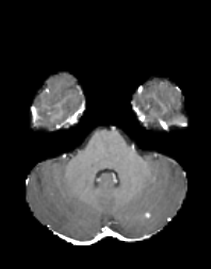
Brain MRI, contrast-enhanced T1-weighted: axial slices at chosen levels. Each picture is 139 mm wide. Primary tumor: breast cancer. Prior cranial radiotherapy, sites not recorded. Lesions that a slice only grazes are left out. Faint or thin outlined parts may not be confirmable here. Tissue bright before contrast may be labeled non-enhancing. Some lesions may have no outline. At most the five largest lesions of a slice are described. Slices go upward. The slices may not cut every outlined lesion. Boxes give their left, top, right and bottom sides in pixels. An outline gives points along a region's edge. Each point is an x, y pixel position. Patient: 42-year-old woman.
Slice 1: Enhancing nodule in the left cerebellar hemisphere, 5 mm.
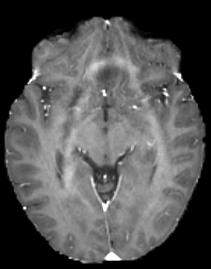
Slice 2: No metastasis is outlined at this level.
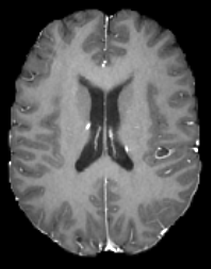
Slice 3: No metastasis is outlined at this level.
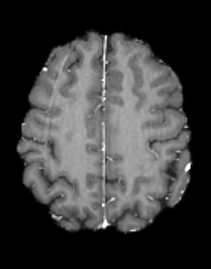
Slice 4: No metastasis is outlined at this level.
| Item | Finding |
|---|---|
| Metastasis | single, 5 mm in the left cerebellar hemisphere, 0.05 mL |